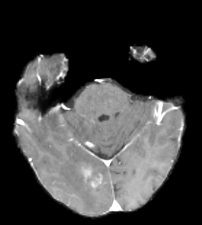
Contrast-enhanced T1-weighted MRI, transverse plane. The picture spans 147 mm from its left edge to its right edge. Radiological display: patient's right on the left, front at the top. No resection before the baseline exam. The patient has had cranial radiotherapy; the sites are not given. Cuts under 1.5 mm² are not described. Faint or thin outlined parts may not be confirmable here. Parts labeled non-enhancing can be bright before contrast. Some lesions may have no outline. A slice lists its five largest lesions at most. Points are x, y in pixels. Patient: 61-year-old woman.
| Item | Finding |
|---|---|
| Lesions on this slice | 2 |
| Lesion 1 | enhancing lesion in the right parieto-occipital region, 26 × 16 mm, with a part labeled non-enhancing; (95, 181) |
| Lesion 2 | enhancing nodule near the tentorium on the right, 8 × 5 mm; (89, 144) |